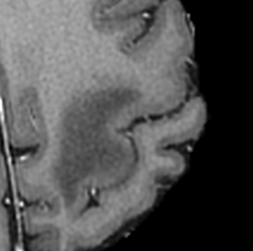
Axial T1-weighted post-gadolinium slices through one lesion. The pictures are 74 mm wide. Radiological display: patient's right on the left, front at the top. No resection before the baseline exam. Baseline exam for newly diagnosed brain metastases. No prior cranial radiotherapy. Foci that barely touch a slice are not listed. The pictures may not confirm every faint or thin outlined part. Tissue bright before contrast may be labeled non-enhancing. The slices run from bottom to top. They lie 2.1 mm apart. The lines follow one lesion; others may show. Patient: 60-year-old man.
Slice 1: the lesion has no outline here.
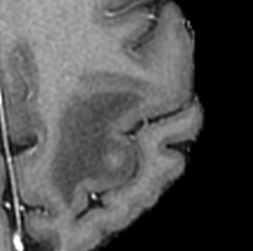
Slice 2: the lesion has no outline here.
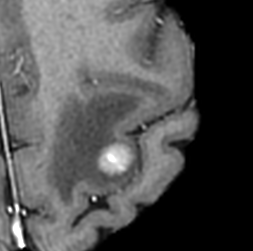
Slice 3: 10 × 8 mm.
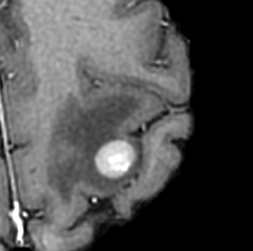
Slice 4: 14 × 12 mm.
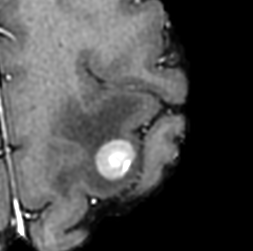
Slice 5: 14 × 12 mm.
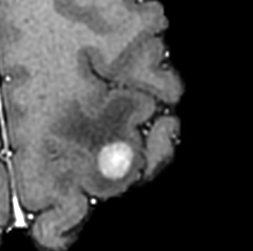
Slice 6: 12 × 10 mm.
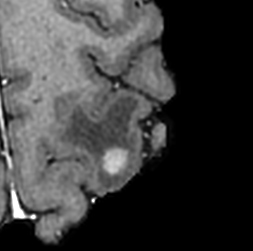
Slice 7: 9 × 7 mm.
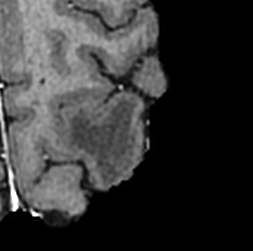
Slice 8: the lesion has no outline here.
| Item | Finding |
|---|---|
| Lesion | metastasis in the left frontoparietal region |
| Size | 14 × 12 mm axial, 13 mm high, 0.94 mL |